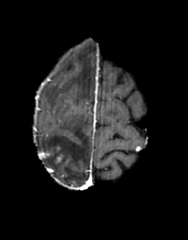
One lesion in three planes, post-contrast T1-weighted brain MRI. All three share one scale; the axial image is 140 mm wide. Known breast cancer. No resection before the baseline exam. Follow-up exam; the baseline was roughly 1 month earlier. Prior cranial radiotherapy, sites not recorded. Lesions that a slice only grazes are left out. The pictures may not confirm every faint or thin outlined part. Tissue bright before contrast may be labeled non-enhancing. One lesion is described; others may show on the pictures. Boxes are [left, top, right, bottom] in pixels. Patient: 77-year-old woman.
Axial: 6 × 4 mm, box [135, 146, 142, 152].
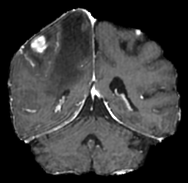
Coronal: 6 × 5 mm, box [135, 30, 143, 36].
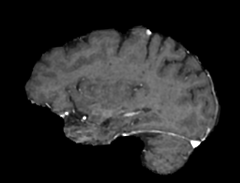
Sagittal: 6 × 4 mm, box [146, 30, 152, 36].
There is an enhancing metastasis in the left frontoparietal region. It measures 6 × 4 mm in the axial plane and 4 mm in total height, with a volume of 0.05 mL.